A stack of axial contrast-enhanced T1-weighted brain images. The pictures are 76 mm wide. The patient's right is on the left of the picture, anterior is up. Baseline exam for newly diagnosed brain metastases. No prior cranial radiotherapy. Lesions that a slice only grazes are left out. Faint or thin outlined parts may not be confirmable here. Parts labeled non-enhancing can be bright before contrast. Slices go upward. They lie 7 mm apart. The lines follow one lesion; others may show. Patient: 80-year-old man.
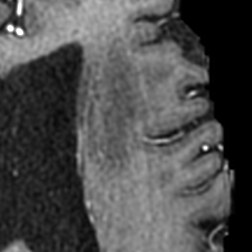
Slice 1: the lesion has no outline here.
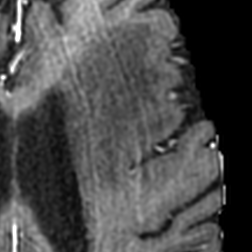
Slice 2: 4 mm.
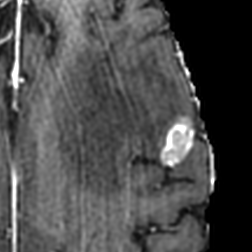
Slice 3: 36 mm from end to end in two parts.
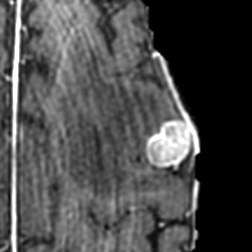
Slice 4: 47 mm from end to end in two parts.
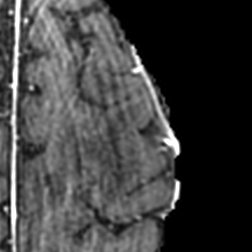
Slice 5: 50 mm from end to end in two parts.
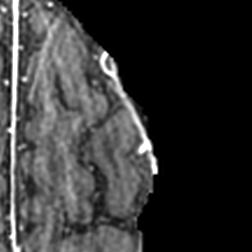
Slice 6: 30 mm from end to end in two parts.
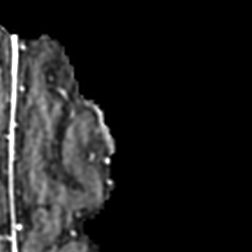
Slice 7: 15 mm long and up to 2 mm thick.
Findings: The images show a plaque-like enhancing deposit over the left frontal region. It extends over 50 mm in the axial plane and 36 mm in height; volume 3.5 mL.